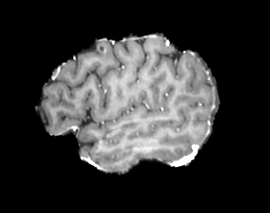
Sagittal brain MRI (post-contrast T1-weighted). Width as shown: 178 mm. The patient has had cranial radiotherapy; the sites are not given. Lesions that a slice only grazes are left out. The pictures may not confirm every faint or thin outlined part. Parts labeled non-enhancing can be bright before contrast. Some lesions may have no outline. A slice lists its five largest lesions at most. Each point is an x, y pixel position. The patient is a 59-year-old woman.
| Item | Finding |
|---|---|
| Lesion 1 | faint lesion in the left frontal lobe, 7 × 5 mm; (102, 48) |